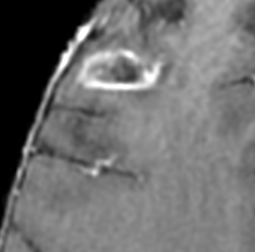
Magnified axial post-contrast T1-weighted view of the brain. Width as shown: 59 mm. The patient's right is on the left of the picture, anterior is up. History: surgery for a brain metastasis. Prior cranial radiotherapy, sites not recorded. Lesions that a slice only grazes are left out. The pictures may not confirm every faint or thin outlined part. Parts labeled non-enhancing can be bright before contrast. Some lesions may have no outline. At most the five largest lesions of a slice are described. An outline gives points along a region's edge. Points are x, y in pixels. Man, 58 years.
A resection cavity of 12 × 6 mm lies in the right frontal lobe. Position: outline 120,56 145,69 141,80 101,81 90,72 95,65 109,65. Enhancement along the surgical cavity, 20 mm long and up to 4 mm thick, lies in the right frontal lobe. Location in the picture: outline 104,47 138,51 162,66 162,77 152,90 88,90 78,69 87,54, with a gap at outline 121,57 143,69 140,80 100,80 92,72 94,66 108,66.